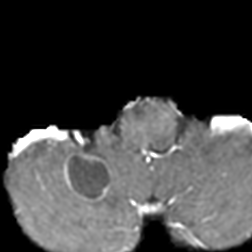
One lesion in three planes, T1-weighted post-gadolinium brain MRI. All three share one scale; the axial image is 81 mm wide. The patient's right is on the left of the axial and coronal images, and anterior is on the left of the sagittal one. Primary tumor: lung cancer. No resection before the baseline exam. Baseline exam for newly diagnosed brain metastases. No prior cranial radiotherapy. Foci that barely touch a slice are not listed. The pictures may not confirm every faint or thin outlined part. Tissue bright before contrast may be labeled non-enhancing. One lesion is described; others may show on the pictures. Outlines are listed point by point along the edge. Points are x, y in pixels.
Axial: 18 × 15 mm, faint, outline 74,150 109,163 113,185 106,198 82,202 73,196 63,182 61,163.
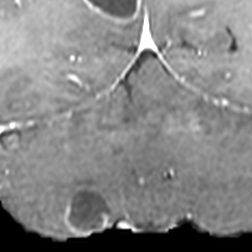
Coronal: 17 × 15 mm, outline 78,186 94,187 111,206 108,228 85,238 73,235 62,219.
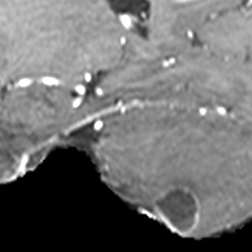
Sagittal: 17 × 15 mm, outline 172,186 188,186 201,199 201,222 185,238 159,220 153,206 155,196.
{"lesion": "largely non-enhancing metastasis in the right cerebellar hemisphere", "size": "18 × 15 mm axial, 17 mm high, 2.0 mL", "non-enhancing core": "59%"}